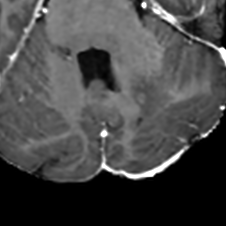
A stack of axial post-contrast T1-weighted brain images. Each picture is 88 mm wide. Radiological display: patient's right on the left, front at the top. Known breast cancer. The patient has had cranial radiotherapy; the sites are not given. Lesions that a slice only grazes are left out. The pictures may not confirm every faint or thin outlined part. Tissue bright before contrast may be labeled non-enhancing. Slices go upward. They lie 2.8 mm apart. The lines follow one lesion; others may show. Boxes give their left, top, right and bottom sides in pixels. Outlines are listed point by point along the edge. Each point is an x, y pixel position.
Slice 1: the lesion has no outline here.
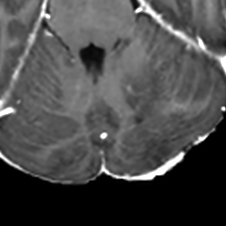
Slice 2: 2 mm, faint, box left=145, top=87, right=150, bottom=93.
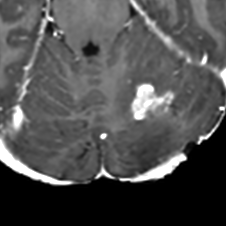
Slice 3: 18 × 15 mm in two parts, parts at box left=130, top=84, right=175, bottom=122 and box left=164, top=108, right=168, bottom=112.
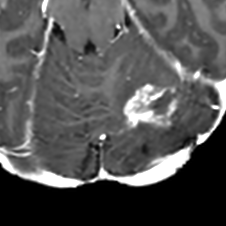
Slice 4: 23 × 19 mm in two parts, parts at box left=123, top=84, right=176, bottom=127 and box left=166, top=100, right=177, bottom=116.
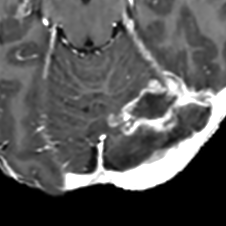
Slice 5: 29 mm long and up to 7 mm thick, outline (151, 80) (157, 80) (174, 95) (148, 93) (137, 102) (133, 112) (139, 119) (156, 119) (164, 116) (170, 105) (175, 103) (177, 108) (167, 122) (168, 124) (178, 118) (175, 128) (168, 132) (154, 132) (148, 126) (143, 125) (137, 132) (126, 136) (121, 133) (119, 125) (116, 128) (108, 126) (107, 116) (111, 114) (117, 117) (123, 106).
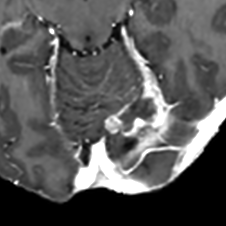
Slice 6: 18 mm long and up to 7 mm thick, outline (126, 103) (129, 107) (121, 115) (120, 120) (127, 133) (133, 128) (136, 119) (149, 122) (149, 125) (143, 127) (137, 134) (128, 138) (120, 133) (109, 134) (103, 127) (104, 117) (109, 116).
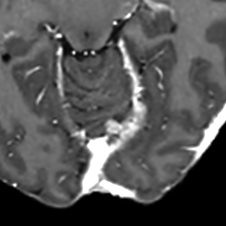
Slice 7: 7 × 6 mm, box left=105, top=118, right=121, bottom=134.
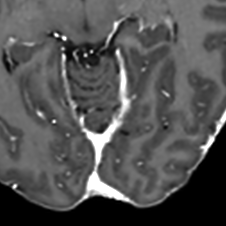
Slice 8: the lesion has no outline here.
Findings: The images show enhancing tissue at the cavity margin near the tentorium on the left. It extends over 29 mm in the axial plane and 15 mm in height; volume 2.0 mL.